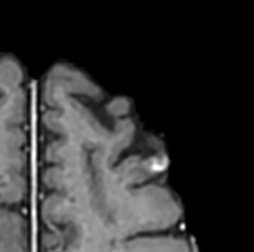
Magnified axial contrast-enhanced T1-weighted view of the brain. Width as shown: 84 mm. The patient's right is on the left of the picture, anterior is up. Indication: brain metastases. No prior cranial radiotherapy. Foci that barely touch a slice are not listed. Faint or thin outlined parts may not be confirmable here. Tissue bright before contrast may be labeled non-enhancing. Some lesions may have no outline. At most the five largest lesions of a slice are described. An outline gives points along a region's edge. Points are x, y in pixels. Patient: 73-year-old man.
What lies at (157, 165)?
In the left frontal lobe there is an enhancing metastasis, 8 × 6 mm.
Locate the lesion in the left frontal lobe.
Outline 164,155 168,156 168,168 162,173 151,173 149,168 152,159 160,159.